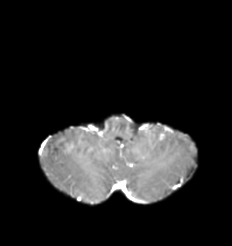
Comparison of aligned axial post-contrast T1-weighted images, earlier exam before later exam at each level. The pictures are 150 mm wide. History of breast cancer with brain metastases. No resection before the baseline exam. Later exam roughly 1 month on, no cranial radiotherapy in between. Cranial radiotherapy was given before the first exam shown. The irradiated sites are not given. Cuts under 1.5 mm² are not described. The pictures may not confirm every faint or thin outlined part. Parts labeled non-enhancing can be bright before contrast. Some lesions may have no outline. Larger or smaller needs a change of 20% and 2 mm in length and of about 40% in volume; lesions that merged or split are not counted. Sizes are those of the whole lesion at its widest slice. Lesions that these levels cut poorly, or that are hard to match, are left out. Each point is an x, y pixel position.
Level 1, earlier: lesion in the left cerebellar hemisphere, 5 mm, (161, 137).
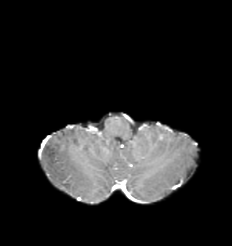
Level 1, later: the lesion in the left cerebellar hemisphere measures 5 mm against 5 mm before (volume 0.03 to 0.02 mL), (161, 135).
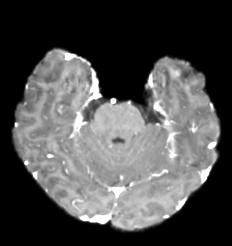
Level 2, earlier: lesion near the tentorium on the left, 3 mm, faint, (189, 162).
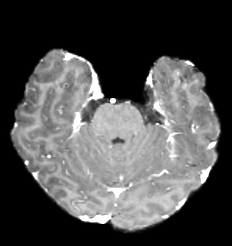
Level 2, later: the lesion near the tentorium on the left measures 2 mm, previously 3 mm (volume 0.01 to 0.006 mL), (189, 162).
Lesions described: two.